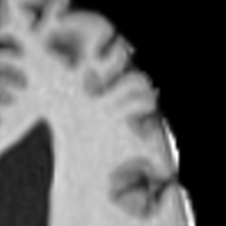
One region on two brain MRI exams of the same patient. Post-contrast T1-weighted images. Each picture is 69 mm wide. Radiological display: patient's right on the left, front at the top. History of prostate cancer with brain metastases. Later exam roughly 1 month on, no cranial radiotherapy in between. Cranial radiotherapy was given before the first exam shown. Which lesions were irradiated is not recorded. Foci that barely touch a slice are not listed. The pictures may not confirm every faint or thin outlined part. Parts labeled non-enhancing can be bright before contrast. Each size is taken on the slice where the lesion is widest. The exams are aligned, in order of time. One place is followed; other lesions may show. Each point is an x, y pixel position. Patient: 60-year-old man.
First exam: no lesion outlined at this place.
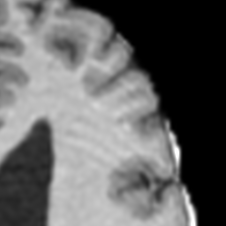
Second exam: 16 mm across, 0.10 mL, (169, 137).
Target: a thin, surface-based enhancing metastasis over the left frontal region. On the second exam, it is visible now (16 mm) and was not on the earlier exam.